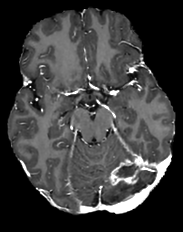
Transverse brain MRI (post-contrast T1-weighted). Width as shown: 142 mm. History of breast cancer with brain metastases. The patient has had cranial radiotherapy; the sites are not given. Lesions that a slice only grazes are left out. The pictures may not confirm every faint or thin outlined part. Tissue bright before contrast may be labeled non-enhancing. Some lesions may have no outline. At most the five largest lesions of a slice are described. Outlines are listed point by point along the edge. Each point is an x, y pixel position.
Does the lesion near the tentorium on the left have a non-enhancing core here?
No non-enhancing core is outlined in it.
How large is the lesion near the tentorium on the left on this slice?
About 27 mm long and up to 7 mm thick.